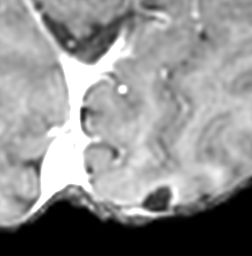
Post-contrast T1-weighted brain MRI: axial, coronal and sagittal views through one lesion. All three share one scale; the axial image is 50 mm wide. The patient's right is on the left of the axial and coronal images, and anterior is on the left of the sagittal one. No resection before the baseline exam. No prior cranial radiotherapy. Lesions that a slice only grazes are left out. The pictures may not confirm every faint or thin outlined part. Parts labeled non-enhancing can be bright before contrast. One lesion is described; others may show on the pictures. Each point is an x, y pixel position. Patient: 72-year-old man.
Axial: 9 × 5 mm, (147, 189).
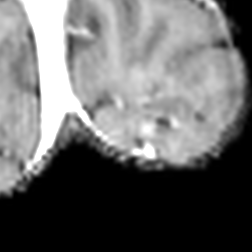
Coronal: 8 × 4 mm, (150, 129).
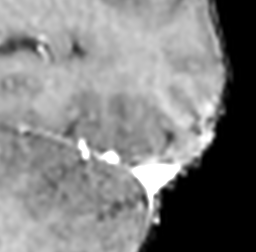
Sagittal: 8 × 4 mm in two parts, parts at (186, 121) and (204, 110).
There is an enhancing nodule in the left occipital lobe. It measures 9 × 5 mm in the axial plane and 9 mm in total height, with a volume of 0.08 mL.